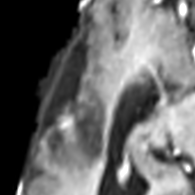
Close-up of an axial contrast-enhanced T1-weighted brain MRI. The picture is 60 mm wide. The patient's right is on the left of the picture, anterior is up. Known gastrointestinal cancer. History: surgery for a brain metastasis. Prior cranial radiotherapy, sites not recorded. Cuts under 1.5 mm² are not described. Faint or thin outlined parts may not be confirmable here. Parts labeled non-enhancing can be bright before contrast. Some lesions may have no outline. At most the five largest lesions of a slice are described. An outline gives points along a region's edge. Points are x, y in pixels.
There is a surgical cavity in the right temporal lobe, 29 × 17 mm on this slice. Position: outline 89,78 105,103 103,149 95,162 81,169 60,169 50,164 48,139 57,130 63,130 68,139 77,139 73,117 79,117 80,103 89,98 84,87.